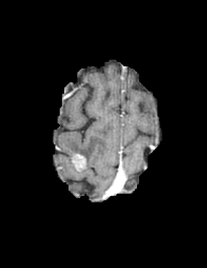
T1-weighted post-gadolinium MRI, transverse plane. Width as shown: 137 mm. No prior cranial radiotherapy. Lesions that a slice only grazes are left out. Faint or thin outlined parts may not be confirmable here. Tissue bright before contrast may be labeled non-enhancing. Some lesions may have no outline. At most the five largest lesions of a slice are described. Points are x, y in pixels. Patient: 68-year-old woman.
- A metastatic lesion, 13 × 10 mm, lies in the right frontoparietal region. Position: (79, 161).